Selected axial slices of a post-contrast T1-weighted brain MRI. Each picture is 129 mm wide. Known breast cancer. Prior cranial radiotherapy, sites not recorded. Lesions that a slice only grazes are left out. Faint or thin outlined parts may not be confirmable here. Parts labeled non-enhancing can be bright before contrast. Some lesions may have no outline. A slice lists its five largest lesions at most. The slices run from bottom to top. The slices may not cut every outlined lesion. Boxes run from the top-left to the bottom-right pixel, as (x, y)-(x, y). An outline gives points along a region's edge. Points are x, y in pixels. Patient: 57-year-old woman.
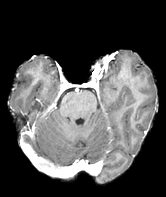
Slice 1: Enhancing metastasis in the right temporal lobe, 3 mm.
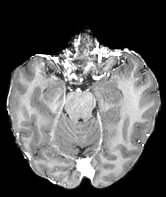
Slice 2: Enhancing nodule in the right temporal lobe, 4 mm.
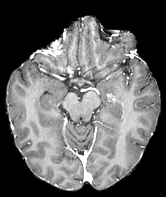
Slice 3: No metastasis is outlined at this level.
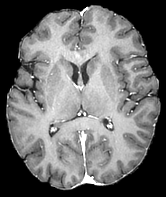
Slice 4: Poorly enhancing lesion in the right fronto-insular region, 2 mm, box (40, 76)-(42, 79).
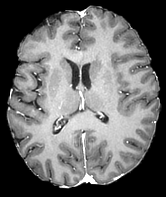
Slice 5: Enhancing metastasis in the right temporoparietal region, 2 mm.
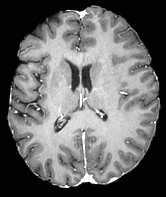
Slice 6: Enhancing lesion in the right frontal lobe, 3 mm.
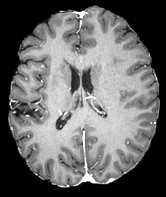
Slice 7: Enhancing metastasis in the right frontal lobe, 3 mm.
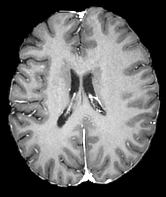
Slice 8: Metastasis in the right temporoparietal region, 2 mm; enhancing lesion in the right frontal lobe, 3 mm; faint lesion in the right cerebral hemisphere, 2 mm, box (45, 112)-(48, 114).
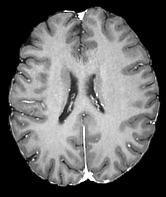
Slice 9: Faint lesion in the right cerebral hemisphere, 4 mm, box (46, 111)-(50, 115).
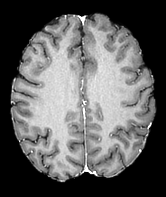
Slice 10: Enhancing metastasis in the right frontal lobe, 4 mm.
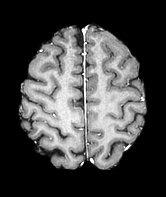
Slice 11: Faint lesion in the right frontoparietal region, 5 mm, (75, 119).
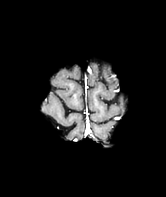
Slice 12: Enhancing lesion in the right frontal lobe, 3 mm.
The exam shows 11 outlined metastases, 0.12 mL in all. The largest by volume, 5 mm, is in the right frontoparietal region.